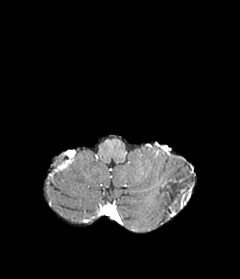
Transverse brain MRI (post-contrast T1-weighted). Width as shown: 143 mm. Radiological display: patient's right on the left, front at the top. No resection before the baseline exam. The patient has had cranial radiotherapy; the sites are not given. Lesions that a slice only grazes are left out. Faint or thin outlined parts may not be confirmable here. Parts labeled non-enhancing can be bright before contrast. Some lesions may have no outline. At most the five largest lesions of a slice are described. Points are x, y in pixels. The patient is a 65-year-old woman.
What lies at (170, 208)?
Enhancement along the surgical cavity, 9 × 7 mm in two parts, lies in the left cerebellar hemisphere.